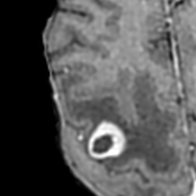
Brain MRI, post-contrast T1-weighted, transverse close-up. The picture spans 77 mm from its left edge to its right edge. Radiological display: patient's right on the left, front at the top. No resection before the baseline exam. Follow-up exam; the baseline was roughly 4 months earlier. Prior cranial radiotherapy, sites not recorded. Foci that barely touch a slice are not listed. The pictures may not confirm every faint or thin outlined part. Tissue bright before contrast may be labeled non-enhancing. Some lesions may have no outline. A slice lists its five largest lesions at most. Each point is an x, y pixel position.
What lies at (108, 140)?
In the right frontoparietal region there is a metastasis, 17 × 16 mm. It has a non-enhancing center.
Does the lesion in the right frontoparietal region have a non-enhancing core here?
Yes, a non-enhancing core is outlined in it.